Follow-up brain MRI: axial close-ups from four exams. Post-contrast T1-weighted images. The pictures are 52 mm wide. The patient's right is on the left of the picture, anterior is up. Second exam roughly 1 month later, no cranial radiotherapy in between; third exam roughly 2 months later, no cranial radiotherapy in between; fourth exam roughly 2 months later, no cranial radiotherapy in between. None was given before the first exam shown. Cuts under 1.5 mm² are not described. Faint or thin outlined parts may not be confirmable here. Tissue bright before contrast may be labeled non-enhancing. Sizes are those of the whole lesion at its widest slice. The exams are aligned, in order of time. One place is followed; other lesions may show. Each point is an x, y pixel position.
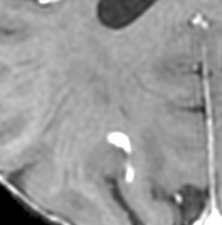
First exam: 13 × 5 mm, 0.13 mL, parts at (120, 140) and (130, 173).
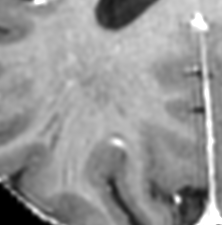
Second exam: 7 × 4 mm, 0.03 mL, (111, 141).
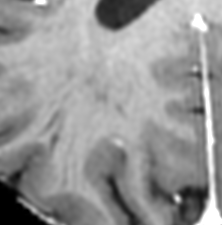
Third exam: 4 mm, 0.01 mL, faint, (113, 141).
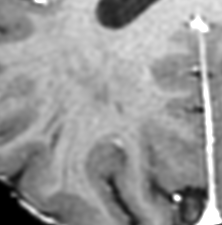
Fourth exam: 3 mm, 0.01 mL, faint, (117, 141).
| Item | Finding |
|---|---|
| Lesion | metastasis in the right parieto-occipital region |
| Second exam | decreased from 13 to 7 mm (volume 0.13 to 0.03 mL) |
| Third exam | has shrunk from 7 to 4 mm |
| Fourth exam | measures 3 mm against 4 mm before (volume 0.01 to 0.01 mL) |